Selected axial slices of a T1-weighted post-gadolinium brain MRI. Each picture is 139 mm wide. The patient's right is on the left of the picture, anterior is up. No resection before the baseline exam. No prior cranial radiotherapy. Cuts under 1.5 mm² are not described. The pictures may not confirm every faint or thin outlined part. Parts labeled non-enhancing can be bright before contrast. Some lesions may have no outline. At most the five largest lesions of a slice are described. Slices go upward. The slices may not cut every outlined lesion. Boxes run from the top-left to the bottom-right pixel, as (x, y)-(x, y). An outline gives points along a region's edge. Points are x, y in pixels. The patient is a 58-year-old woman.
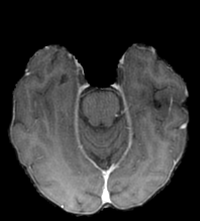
Slice 1: No metastasis is outlined at this level.
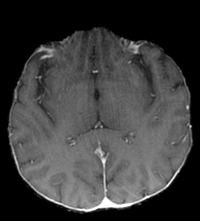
Slice 2: No lesion marked on this slice.
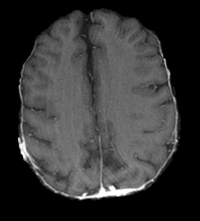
Slice 3: Sheet-like enhancing lesion over the right parietal region, 18 mm long and up to 5 mm thick.
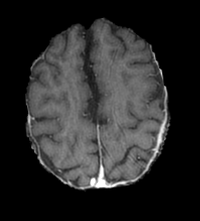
Slice 4: Thin, surface-based enhancing metastasis over the left frontoparietal region, 14 mm long and up to 4 mm thick.
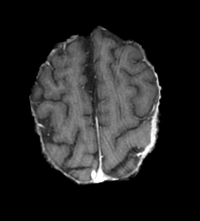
Slice 5: Sheet-like enhancing lesion over the left frontoparietal region, 38 mm long and up to 4 mm thick.
{"metastases": "2, total 2.3 mL", "largest by volume": "38 × 8 mm over the left frontoparietal region"}